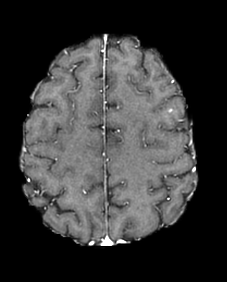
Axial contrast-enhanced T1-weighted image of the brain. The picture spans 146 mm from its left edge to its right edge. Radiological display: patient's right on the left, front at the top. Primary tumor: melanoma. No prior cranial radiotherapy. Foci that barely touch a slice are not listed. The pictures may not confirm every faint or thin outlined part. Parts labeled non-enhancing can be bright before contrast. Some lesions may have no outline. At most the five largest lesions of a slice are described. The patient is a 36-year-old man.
Findings: In the left frontal lobe there is an enhancing metastasis, 4 mm.
Impression: Metastasis in the left frontal lobe.